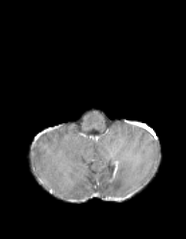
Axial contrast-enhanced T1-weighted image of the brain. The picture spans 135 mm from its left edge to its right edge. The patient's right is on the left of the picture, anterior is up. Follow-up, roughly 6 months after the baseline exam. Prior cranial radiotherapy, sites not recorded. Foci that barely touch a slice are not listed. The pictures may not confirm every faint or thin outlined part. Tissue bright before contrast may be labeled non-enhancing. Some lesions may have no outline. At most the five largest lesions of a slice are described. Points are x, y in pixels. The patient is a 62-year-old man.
Postoperative cavity in the left cerebellar hemisphere, 13 × 6 mm. Position: (111, 167). There is enhancing tissue at the cavity margin in the left cerebellar hemisphere, measuring 17 mm long and up to 4 mm thick. Position: (116, 163).